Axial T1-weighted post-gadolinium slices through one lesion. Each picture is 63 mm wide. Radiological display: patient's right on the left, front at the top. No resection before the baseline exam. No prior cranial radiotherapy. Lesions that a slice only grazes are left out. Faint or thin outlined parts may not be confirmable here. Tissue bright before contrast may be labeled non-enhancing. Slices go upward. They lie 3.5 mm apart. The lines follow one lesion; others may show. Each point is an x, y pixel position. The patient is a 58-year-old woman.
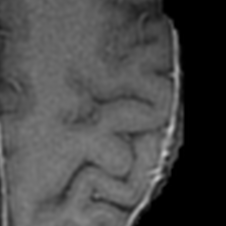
Slice 1: the lesion has no outline here.
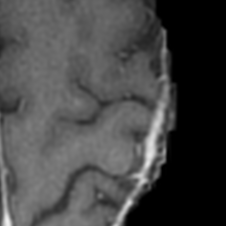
Slice 2: 15 mm long and up to 3 mm thick, (155, 131).
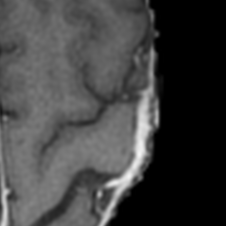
Slice 3: 28 mm long and up to 3 mm thick, (126, 181).
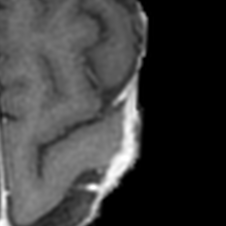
Slice 4: 33 mm long and up to 4 mm thick, (122, 159).
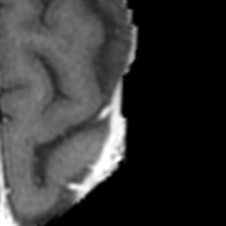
Slice 5: 34 mm long and up to 6 mm thick, (115, 147).
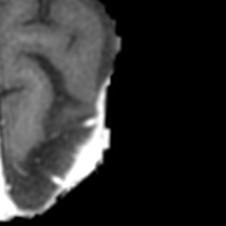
Slice 6: 30 × 9 mm, (86, 161).
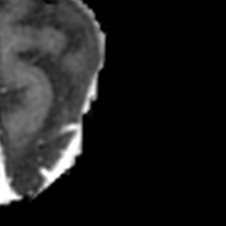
Slice 7: 33 mm from end to end in three parts, parts at (68, 156) and (87, 105) and (93, 90).
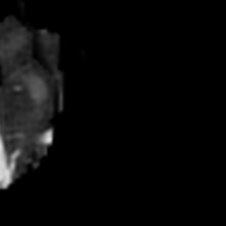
Slice 8: the lesion has no outline here.
- The images show a plaque-like enhancing deposit over the left frontoparietal region.
- It extends over 34 mm in the axial plane and 21 mm in height; volume 1.9 mL.